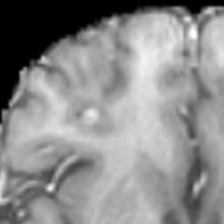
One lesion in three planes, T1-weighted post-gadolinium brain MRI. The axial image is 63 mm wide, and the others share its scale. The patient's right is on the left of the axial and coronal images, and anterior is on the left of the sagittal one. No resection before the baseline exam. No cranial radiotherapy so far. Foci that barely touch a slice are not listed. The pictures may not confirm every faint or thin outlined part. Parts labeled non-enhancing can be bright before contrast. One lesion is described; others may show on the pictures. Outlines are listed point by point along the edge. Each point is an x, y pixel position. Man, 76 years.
Axial: 7 × 7 mm, faint, outline (85, 106) (98, 106) (101, 114) (99, 123) (85, 126) (79, 120) (79, 110).
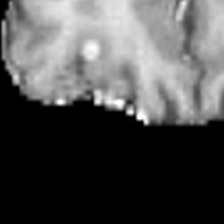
Coronal: 7 × 6 mm, outline (86, 41) (101, 42) (101, 56) (98, 61) (86, 62) (79, 56) (79, 47).
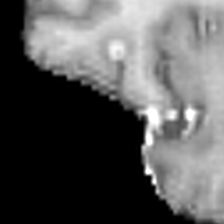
Sagittal: 7 × 6 mm, faint, outline (108, 40) (124, 43) (126, 56) (121, 61) (109, 61) (106, 55).
The images show an enhancing lesion in the right frontal lobe. It measures 7 × 7 mm in the axial plane and 6 mm in total height, with a volume of 0.11 mL.